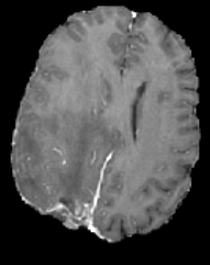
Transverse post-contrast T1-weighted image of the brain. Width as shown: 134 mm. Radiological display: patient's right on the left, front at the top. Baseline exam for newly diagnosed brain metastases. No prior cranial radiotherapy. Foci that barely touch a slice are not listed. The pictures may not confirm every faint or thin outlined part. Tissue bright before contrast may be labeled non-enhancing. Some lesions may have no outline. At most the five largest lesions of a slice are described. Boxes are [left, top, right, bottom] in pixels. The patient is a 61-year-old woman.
A resection cavity of 25 × 15 mm lies in the right parieto-occipital region. Position: box [50, 201, 88, 224].